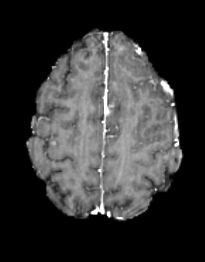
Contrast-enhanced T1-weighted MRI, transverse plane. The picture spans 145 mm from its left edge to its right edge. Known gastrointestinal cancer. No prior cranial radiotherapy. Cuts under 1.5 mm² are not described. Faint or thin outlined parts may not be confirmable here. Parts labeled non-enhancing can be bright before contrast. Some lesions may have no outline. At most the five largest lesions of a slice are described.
Postoperative cavity in the left frontal lobe, 8 × 6 mm. There is an enhancing lesion in the right frontoparietal region, measuring 4 mm. Enhancement along the surgical cavity, 15 mm long and up to 6 mm thick, lies in the left cerebral hemisphere.